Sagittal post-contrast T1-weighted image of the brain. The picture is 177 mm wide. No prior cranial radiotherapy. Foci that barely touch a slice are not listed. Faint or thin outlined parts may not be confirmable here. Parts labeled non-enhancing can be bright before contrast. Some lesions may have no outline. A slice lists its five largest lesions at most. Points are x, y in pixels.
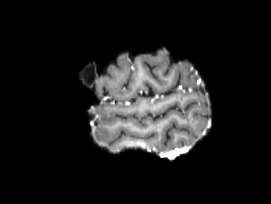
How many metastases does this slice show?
Two: 2 mm in the left temporal lobe and 8 × 3 mm in the left temporal lobe.
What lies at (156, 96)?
There is an enhancing nodule in the left temporal lobe, measuring 8 × 3 mm.